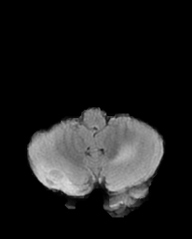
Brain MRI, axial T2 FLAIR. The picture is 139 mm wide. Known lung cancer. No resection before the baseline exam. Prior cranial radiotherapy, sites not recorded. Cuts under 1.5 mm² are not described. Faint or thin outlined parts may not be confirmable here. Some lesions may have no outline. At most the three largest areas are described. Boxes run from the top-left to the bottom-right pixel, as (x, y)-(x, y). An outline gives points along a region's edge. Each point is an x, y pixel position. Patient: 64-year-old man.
Bright signal of 27 × 18 mm, edema or treatment change, lies around a 16 × 14 mm lesion in the right cerebellar hemisphere. Extent of the bright signal: outline (42, 164) (56, 164) (68, 169) (72, 181) (71, 188) (65, 190) (44, 185) (38, 178) (38, 169), leaving out outline (51, 167) (60, 167) (63, 169) (67, 176) (66, 179) (59, 184) (48, 185) (45, 177). Edema of 16 × 7 mm is seen at this level, with no outlined lesion in it. Extent of the bright signal: box (113, 147)-(131, 163).